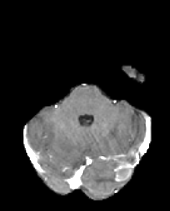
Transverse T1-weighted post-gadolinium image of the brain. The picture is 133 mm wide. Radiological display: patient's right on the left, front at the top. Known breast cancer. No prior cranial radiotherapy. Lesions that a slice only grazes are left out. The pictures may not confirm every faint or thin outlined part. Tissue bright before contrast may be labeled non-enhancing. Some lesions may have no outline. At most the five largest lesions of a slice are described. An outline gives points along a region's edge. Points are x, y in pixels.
An enhancing mass, 19 × 15 mm, lies near the tentorium on the left. In the picture: outline 119,160 127,160 130,162 131,168 133,169 131,177 124,182 115,181 114,168 118,164.